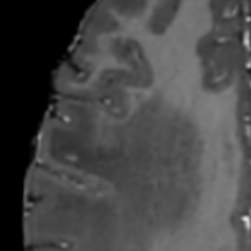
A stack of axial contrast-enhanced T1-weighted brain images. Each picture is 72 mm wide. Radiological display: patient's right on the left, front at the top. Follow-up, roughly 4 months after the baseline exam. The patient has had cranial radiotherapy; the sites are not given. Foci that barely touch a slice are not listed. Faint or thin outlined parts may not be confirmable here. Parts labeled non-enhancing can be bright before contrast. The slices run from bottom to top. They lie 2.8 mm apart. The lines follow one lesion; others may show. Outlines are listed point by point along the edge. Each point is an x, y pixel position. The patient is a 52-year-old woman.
Slice 1: the lesion has no outline here.
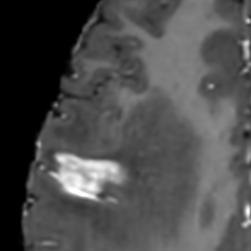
Slice 2: 22 × 14 mm, outline 62,152 117,162 129,178 106,189 98,201 73,199 49,175 55,156.
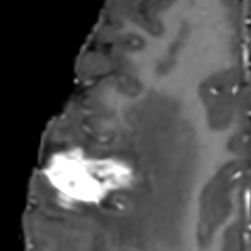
Slice 3: 27 × 18 mm, outline 73,147 130,162 136,169 135,184 98,206 60,208 44,172 51,155.
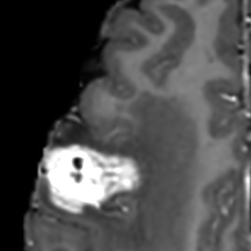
Slice 4: 30 × 22 mm, outline 74,143 132,157 140,175 135,191 99,209 57,210 45,177 43,148.
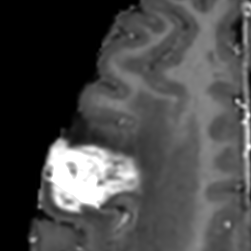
Slice 5: 28 × 22 mm, outline 57,141 66,146 95,144 129,156 137,167 137,189 98,209 62,210 54,200 46,160.
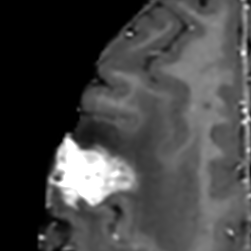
Slice 6: 26 × 21 mm, outline 63,138 72,138 79,147 98,145 128,160 138,175 135,191 122,192 96,206 79,204 73,208 64,204 57,181 51,177.
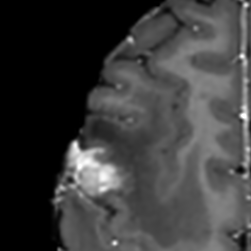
Slice 7: 20 × 14 mm, outline 73,143 82,150 101,148 104,157 128,175 128,183 104,196 82,196 66,164.
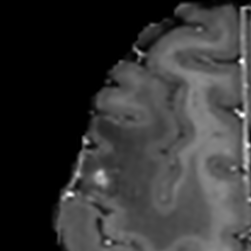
Slice 8: 5 × 4 mm, outline 97,172 103,172 109,178 109,185 107,187 101,187 97,184 95,176.
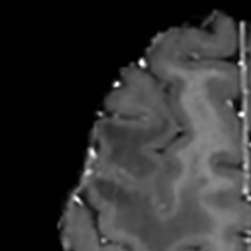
Slice 9: the lesion has no outline here.
The images show an enhancing mass in the right frontoparietal region. Overall size: 30 × 22 mm axially, 20 mm craniocaudally; volume 5.2 mL.